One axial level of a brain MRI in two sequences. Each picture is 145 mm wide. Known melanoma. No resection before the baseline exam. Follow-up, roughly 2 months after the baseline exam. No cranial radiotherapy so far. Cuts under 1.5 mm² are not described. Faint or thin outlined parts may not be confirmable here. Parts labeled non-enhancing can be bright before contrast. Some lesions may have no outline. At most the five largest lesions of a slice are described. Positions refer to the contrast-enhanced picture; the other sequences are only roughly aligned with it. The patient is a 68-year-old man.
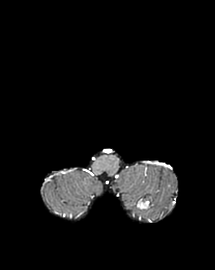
Contrast-enhanced T1-weighted image.
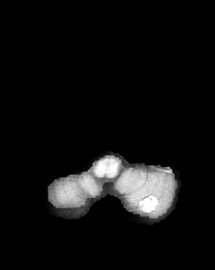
Unenhanced T1-weighted image.
- There is a metastatic lesion in the left cerebellar hemisphere, measuring 16 × 12 mm. It has a part labeled non-enhancing.